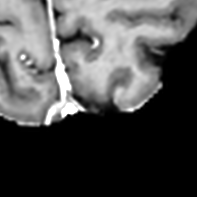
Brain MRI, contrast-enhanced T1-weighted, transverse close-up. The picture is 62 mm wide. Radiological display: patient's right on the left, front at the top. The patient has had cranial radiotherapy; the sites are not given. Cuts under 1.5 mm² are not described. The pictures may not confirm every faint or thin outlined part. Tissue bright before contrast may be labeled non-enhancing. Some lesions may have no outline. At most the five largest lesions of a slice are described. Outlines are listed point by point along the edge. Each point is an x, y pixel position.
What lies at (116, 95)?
There is a metastatic lesion in the left parietal lobe, measuring 6 × 3 mm.
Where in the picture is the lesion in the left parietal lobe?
Outline 120,86 124,88 118,101 114,102 113,93 116,87.
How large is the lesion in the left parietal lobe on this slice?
About 6 × 3 mm.